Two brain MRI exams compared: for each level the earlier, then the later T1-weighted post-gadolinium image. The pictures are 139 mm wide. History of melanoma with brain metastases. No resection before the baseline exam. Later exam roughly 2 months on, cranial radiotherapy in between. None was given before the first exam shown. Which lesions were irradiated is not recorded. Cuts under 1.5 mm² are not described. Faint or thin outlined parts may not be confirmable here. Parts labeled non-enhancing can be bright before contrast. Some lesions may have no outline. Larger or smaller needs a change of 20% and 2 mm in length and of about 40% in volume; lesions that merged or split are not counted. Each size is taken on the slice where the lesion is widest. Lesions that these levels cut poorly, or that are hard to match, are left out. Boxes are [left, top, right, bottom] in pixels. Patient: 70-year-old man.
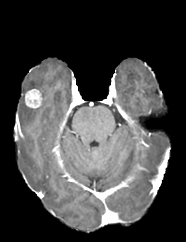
Level 1, earlier: lesion in the right temporal lobe, 16 mm, box [25, 89, 44, 110].
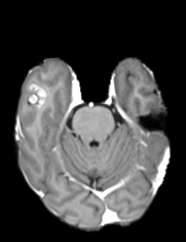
Level 1, later: the lesion in the right temporal lobe increased from 16 to 27 mm (volume 1.8 to 4.5 mL), box [24, 81, 48, 111].
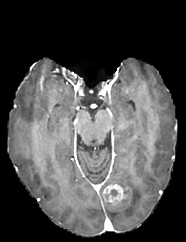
Level 2, earlier: lesion in the left cerebral hemisphere, 25 mm, box [102, 182, 133, 213].
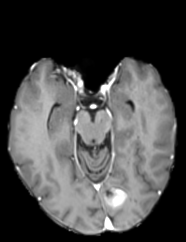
Level 2, later: the lesion in the left cerebral hemisphere measures 20 mm against 25 mm before (volume 5.9 to 3.4 mL), box [102, 186, 128, 210].
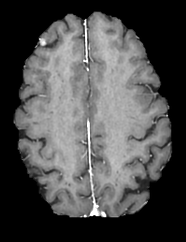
Level 3, earlier: lesion at the surface of the right frontal lobe, 7 mm, box [39, 38, 46, 46].
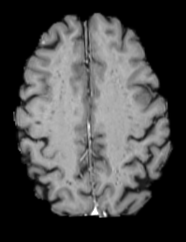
Level 3, later: the lesion at the surface of the right frontal lobe decreased from 7 to 3 mm (volume 0.07 to 0.01 mL), box [42, 41, 46, 44].
{"changes": "one larger, one smaller"}